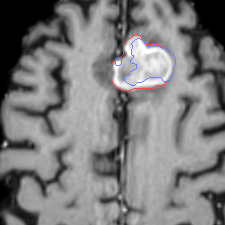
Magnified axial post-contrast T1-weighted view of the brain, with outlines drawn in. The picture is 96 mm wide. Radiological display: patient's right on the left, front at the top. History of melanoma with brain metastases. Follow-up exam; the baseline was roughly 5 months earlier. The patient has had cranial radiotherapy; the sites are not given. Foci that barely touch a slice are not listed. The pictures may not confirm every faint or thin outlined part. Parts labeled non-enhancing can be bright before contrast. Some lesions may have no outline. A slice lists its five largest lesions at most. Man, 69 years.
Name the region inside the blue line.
The part labeled non-enhancing, 23 × 22 mm.
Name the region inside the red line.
A lesion, 29 × 24 mm, lies in the left frontal lobe. It has a part labeled non-enhancing.